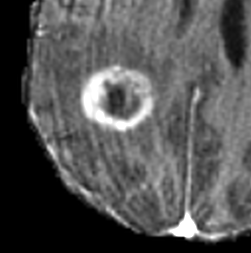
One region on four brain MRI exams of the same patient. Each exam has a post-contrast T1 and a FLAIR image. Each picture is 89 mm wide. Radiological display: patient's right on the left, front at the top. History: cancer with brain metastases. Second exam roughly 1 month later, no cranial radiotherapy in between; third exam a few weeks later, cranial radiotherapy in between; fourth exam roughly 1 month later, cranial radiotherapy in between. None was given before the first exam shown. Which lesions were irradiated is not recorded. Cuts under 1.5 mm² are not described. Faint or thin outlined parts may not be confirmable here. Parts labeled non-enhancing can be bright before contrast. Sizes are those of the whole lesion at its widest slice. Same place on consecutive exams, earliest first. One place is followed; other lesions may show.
First exam: 28 × 26 mm, 9.8 mL.
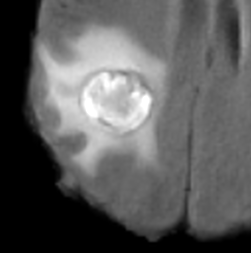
First exam, FLAIR: edema 58 × 48 mm at this level, 43 mL in all.
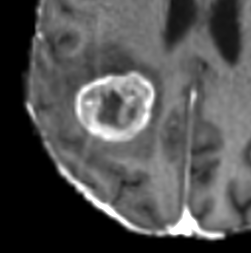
Second exam: 32 × 24 mm, 11 mL.
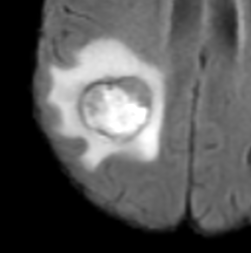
Second exam, FLAIR: edema 50 × 45 mm at this level, 32 mL in all.
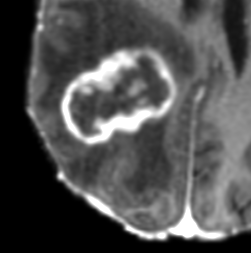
Third exam: 44 × 33 mm, 26 mL.
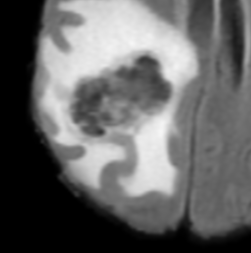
Third exam, FLAIR: edema 79 × 62 mm at this level, 101 mL in all.
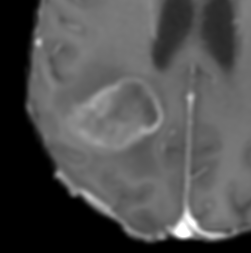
Fourth exam: 37 × 27 mm, 14 mL.
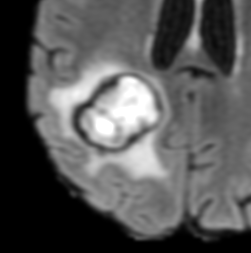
Fourth exam, FLAIR: edema 43 × 30 mm at this level, 28 mL in all.
{"lesion": "metastasis in the right cerebral hemisphere", "second exam": "measures 32 mm against 28 mm before (volume 9.8 to 11 mL)", "third exam": "has grown from 32 to 44 mm", "fourth exam": "measures 37 mm against 44 mm before (volume 26 to 14 mL)"}